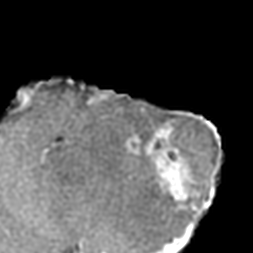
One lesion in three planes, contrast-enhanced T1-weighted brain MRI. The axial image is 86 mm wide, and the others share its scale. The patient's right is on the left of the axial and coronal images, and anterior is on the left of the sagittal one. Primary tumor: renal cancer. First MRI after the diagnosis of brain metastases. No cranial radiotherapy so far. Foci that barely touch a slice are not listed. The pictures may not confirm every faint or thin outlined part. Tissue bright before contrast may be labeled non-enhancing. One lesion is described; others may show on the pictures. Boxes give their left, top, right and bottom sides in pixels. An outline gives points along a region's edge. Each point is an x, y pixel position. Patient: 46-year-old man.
Axial: 20 × 8 mm in two parts, parts at box left=125, top=134, right=141, bottom=156 and box left=151, top=119, right=174, bottom=142.
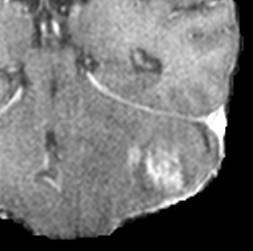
Coronal: 23 × 11 mm in two parts, parts at box left=127, top=141, right=141, bottom=166 and box left=150, top=173, right=184, bottom=193.
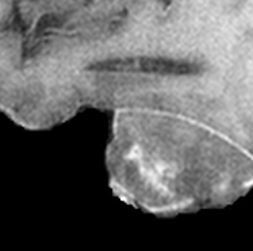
Sagittal: 21 mm long and up to 3 mm thick, outline (126, 155) (133, 155) (139, 158) (139, 163) (145, 168) (145, 173) (148, 176) (151, 176) (154, 183) (155, 184) (161, 184) (162, 187) (167, 192) (173, 192) (174, 196) (172, 198) (169, 198) (167, 195) (161, 196) (155, 193) (153, 191) (153, 188) (151, 186) (149, 186) (144, 181) (138, 168) (131, 162) (125, 159).
The images show enhancement along the surgical cavity in the left cerebellar hemisphere. It extends over 20 mm in the axial plane and 20 mm in height; volume 0.56 mL.